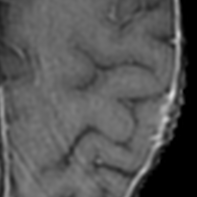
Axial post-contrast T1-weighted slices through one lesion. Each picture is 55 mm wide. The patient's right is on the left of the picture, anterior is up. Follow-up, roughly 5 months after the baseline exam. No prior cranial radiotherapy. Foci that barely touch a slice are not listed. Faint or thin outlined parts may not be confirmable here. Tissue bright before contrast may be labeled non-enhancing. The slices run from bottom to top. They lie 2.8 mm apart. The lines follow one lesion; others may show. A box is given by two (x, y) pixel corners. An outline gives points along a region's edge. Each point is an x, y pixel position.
Slice 1: the lesion has no outline here.
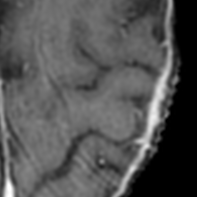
Slice 2: 14 mm long and up to 4 mm thick, box (147, 77)-(167, 127).
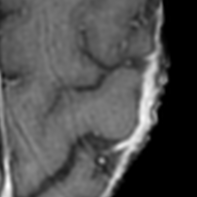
Slice 3: 23 mm long and up to 4 mm thick, outline (153, 60) (158, 62) (158, 70) (153, 77) (153, 90) (157, 93) (150, 108) (150, 129) (139, 142) (131, 137) (140, 122) (140, 95) (145, 66).
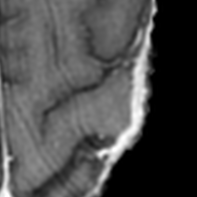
Slice 4: 38 mm long and up to 4 mm thick, outline (146, 35) (150, 38) (150, 51) (145, 75) (145, 124) (132, 147) (110, 166) (110, 148) (132, 123) (135, 60) (145, 44).
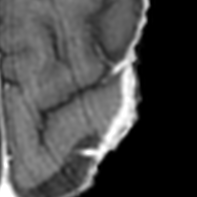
Slice 5: 35 mm long and up to 5 mm thick, outline (131, 42) (135, 43) (133, 69) (135, 110) (138, 118) (124, 133) (124, 138) (117, 147) (98, 162) (100, 140) (107, 133) (112, 119) (122, 105) (122, 61).
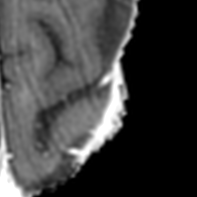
Slice 6: 31 mm long and up to 6 mm thick, outline (115, 60) (122, 62) (123, 76) (128, 87) (128, 97) (123, 102) (124, 108) (118, 114) (123, 120) (123, 127) (98, 153) (94, 153) (87, 162) (79, 163) (77, 160) (80, 150) (92, 138) (92, 131) (102, 123) (110, 104) (110, 73).
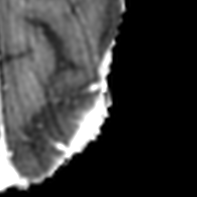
Slice 7: 32 mm long and up to 6 mm thick, outline (106, 51) (110, 51) (110, 74) (105, 80) (105, 97) (112, 103) (100, 127) (100, 134) (82, 152) (67, 158) (63, 148) (69, 145) (102, 88) (100, 65).
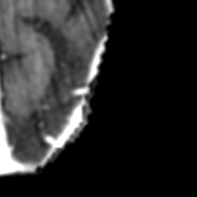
Slice 8: 14 mm long and up to 4 mm thick, outline (76, 106) (82, 108) (82, 122) (69, 140) (65, 142) (64, 147) (54, 148) (52, 146) (53, 139) (59, 135) (69, 121).
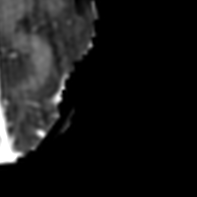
Slice 9: the lesion has no outline here.
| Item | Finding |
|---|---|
| Lesion | sheet-like enhancing lesion over the left frontoparietal region |
| Size | 38 mm in the axial plane and 20 mm in height, 1.7 mL |